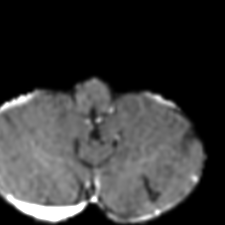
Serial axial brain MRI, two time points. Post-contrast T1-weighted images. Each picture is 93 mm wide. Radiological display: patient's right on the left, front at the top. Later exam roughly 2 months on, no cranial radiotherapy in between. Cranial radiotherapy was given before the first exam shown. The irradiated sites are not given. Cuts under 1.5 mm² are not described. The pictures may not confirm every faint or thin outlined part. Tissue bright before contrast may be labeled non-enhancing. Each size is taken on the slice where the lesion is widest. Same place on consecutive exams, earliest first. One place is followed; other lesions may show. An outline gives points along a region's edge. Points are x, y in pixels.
First exam: no lesion outlined at this place.
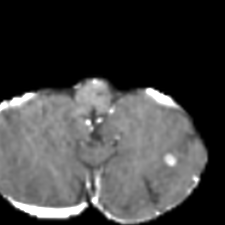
Second exam: 7 × 5 mm, 0.11 mL, outline 168,154 172,154 178,158 179,161 175,167 168,166 163,161 163,157.
- Target: a lesion in the left cerebellar hemisphere.
- On the second exam, it was not there before and measures 7 mm.